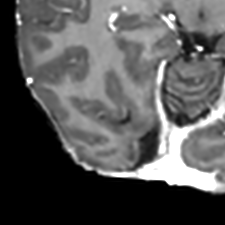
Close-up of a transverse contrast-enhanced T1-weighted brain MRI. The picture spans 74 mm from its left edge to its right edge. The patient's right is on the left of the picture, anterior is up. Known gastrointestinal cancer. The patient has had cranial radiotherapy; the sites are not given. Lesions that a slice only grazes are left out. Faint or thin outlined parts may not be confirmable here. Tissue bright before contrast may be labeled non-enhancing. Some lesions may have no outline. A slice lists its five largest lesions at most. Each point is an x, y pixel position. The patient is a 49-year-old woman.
A resection cavity of 12 × 7 mm lies near the tentorium on the right. Position: (149, 144).